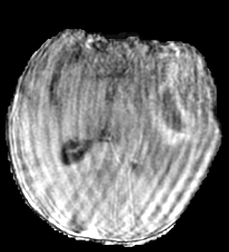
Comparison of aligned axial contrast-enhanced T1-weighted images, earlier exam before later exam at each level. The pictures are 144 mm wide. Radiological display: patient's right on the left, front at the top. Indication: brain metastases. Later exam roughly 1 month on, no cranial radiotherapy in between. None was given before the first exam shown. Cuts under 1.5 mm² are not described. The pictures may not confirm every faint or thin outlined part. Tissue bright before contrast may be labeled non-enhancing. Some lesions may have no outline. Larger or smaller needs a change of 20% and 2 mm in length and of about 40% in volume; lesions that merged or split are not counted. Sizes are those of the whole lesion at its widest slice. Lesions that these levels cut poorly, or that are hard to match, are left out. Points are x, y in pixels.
Level 1, earlier: outlined tumor tissue touching the cavity in the left cerebral hemisphere, 46 mm, parts at (175, 123) and (199, 111).
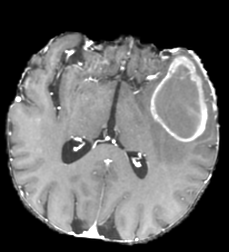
Level 1, later: the outlined tumor tissue touching the cavity in the left cerebral hemisphere increased from 46 to 62 mm, (178, 105).
{"outlined metastases apart from tissue at the site of surgery": "0 earlier, 0 later", "their volume": "0 to 0 mL", "changes": "one larger"}